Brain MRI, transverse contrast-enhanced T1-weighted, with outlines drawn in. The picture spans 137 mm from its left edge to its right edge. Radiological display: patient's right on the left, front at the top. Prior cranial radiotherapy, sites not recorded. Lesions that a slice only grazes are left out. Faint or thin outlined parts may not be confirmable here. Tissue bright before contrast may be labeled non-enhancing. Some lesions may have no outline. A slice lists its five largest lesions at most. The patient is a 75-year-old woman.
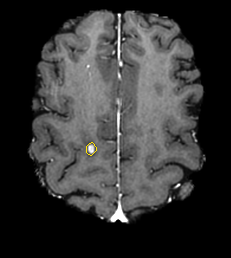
Yellow: tumor.
Findings: In the right frontal lobe there is an enhancing nodule, 7 × 6 mm.